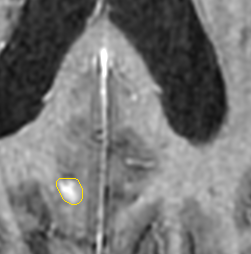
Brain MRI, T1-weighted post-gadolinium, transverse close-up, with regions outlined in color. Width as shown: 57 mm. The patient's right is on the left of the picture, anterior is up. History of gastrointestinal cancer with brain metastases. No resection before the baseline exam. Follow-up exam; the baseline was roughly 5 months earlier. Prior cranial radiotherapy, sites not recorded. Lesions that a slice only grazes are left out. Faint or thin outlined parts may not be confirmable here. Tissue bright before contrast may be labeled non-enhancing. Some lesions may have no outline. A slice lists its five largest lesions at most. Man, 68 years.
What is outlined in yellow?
There is an enhancing metastasis in the right parietal lobe, measuring 7 × 6 mm.